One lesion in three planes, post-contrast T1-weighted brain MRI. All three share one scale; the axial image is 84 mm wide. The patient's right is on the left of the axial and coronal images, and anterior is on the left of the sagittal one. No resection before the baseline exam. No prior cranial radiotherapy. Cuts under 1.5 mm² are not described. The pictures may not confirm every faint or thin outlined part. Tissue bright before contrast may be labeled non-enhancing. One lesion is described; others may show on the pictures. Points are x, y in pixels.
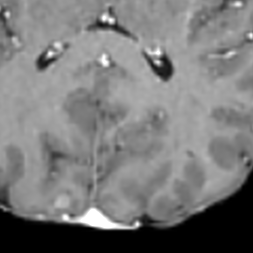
Axial: 7 × 6 mm, faint, (63, 200).
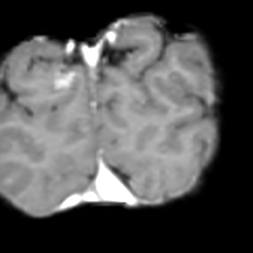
Coronal: 10 × 9 mm, (63, 82).
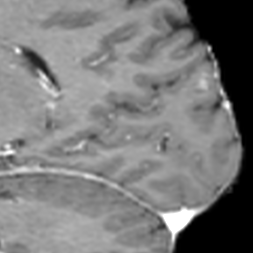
Sagittal: 8 × 5 mm, (201, 83).
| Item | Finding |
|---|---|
| Lesion | lesion in the right parieto-occipital region |
| Size | 7 × 6 mm axial, 8 mm high, 0.16 mL |
| Part labeled non-enhancing | 65% |